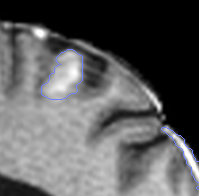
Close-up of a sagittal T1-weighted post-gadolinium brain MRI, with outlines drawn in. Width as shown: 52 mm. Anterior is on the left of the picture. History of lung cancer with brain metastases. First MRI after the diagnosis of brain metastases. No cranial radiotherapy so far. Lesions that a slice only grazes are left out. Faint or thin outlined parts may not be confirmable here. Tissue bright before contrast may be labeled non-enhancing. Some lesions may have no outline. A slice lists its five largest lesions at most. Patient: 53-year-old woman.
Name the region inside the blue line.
In the right parietal lobe there is a metastatic lesion, 14 × 10 mm. Over the right parieto-occipital region there is a sheet-like enhancing lesion, 17 mm long and up to 2 mm thick in the part shown.